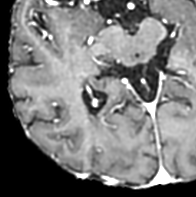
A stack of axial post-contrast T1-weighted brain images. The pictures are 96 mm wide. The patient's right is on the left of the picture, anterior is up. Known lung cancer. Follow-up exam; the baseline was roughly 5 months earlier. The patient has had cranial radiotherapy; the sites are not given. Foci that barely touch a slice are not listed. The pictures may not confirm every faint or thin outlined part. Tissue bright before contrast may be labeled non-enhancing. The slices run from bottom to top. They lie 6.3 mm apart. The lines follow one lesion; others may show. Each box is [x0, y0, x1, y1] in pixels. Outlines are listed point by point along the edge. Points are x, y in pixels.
Slice 1: the lesion has no outline here.
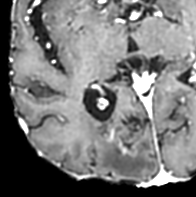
Slice 2: 14 × 6 mm in two parts, parts at box [108, 129, 115, 142] and outline 119,142 121,142 124,147 128,150 127,153 123,154 122,150 119,145.
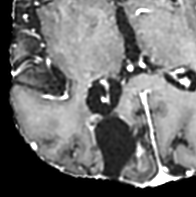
Slice 3: 37 × 11 mm in two parts, parts at box [86, 115, 100, 134] and box [136, 145, 145, 171].
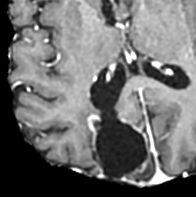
Slice 4: 19 × 12 mm in two parts, parts at box [87, 114, 100, 138] and box [122, 119, 125, 122].
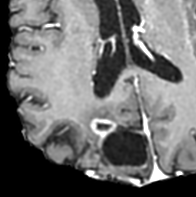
Slice 5: 13 mm long and up to 5 mm thick, box [91, 119, 116, 144].
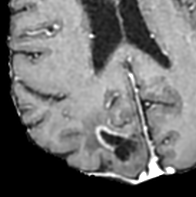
Slice 6: 17 × 11 mm in two parts, parts at outline 97,125 104,125 105,126 107,126 113,132 117,132 117,135 112,133 109,133 107,131 102,131 100,133 100,134 103,139 108,144 112,145 112,148 111,149 107,149 105,148 97,140 96,138 96,132 95,131 95,127 and box [125, 133, 129, 136].
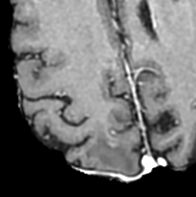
Slice 7: 4 mm, box [108, 142, 116, 148].
- The images show enhancement along the surgical cavity in the right parieto-occipital region.
- It extends over 37 mm in the axial plane and 33 mm in height; volume 1.9 mL.